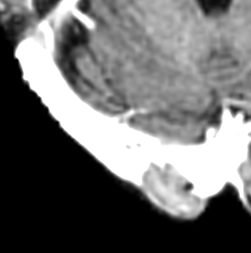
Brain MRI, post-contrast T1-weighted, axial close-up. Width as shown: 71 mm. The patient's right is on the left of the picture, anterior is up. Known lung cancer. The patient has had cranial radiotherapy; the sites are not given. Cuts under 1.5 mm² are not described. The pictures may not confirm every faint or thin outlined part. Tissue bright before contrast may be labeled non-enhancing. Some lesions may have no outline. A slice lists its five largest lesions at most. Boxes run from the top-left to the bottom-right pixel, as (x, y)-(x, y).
{"lesion 1": "enhancing metastasis near the tentorium on the right, 4 mm; box (178, 205)-(190, 213)"}